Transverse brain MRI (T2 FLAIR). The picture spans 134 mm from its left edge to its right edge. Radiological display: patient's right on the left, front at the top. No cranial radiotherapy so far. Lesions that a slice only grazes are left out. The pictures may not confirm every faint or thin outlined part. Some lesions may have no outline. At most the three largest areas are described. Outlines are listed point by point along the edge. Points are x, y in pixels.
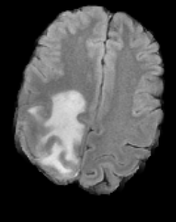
An area of bright signal 69 × 46 mm across, edema or treatment change, touches no outlined lesion on this slice. Extent of the bright signal: outline 67,90 77,90 83,95 86,110 77,116 84,124 84,132 76,148 79,159 76,176 60,179 51,169 47,170 37,162 35,144 38,135 46,130 31,118 28,109 42,106 46,119 51,112 51,96, leaving out outline 51,138 55,138 55,141 47,150 44,148. An area of bright signal 6 × 3 mm across, edema or treatment change, touches no outlined lesion on this slice. Extent of the bright signal: outline 23,122 26,122 26,129 25,127 23,126.